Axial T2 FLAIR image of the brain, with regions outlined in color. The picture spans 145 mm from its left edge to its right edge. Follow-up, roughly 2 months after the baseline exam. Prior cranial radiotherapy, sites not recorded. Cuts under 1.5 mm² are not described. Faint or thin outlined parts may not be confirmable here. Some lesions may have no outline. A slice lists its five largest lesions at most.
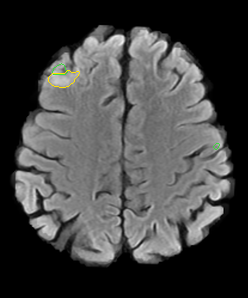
Green: tumor; yellow: edema.
In the right frontal lobe there is outlined tumor tissue, 8 × 6 mm. Surrounding edema measures 18 × 9 mm on this slice. A metastasis, 4 mm, lies in the left frontoparietal region.